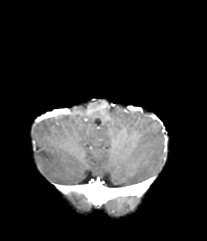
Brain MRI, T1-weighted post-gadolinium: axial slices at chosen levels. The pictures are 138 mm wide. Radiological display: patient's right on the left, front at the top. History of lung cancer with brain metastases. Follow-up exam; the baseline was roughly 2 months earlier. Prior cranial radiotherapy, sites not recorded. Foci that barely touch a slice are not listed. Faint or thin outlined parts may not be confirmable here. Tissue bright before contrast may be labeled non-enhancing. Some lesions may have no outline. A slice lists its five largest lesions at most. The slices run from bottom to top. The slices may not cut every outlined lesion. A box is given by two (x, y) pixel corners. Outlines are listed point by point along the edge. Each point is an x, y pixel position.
Slice 1: No metastasis recorded here.
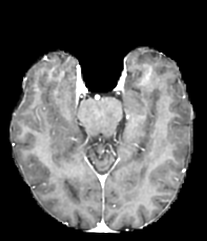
Slice 2: Enhancing lesion in the right temporo-occipital region, 3 mm, box (42, 183)-(46, 186).
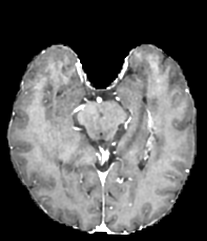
Slice 3: Poorly enhancing lesion in the left parieto-occipital region, 3 mm, box (128, 202)-(132, 207).
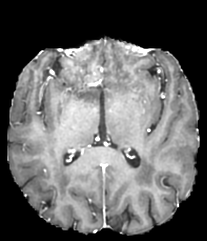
Slice 4: No metastasis recorded here.
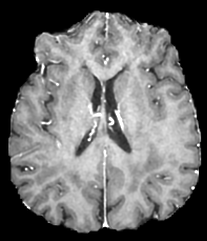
Slice 5: No metastasis recorded here.
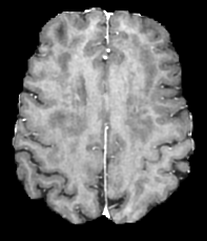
Slice 6: Enhancing lesion in the left frontal lobe, 3 mm, box (151, 46)-(155, 49).
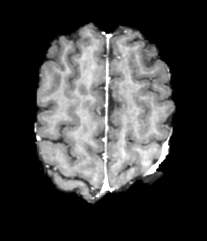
Slice 7: No metastasis is outlined at this level.
Findings: The exam shows three outlined metastases, 0.03 mL in all. The largest by volume lies in the left parieto-occipital region and measures 3 mm.
Impression: Multiple brain metastases.